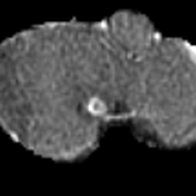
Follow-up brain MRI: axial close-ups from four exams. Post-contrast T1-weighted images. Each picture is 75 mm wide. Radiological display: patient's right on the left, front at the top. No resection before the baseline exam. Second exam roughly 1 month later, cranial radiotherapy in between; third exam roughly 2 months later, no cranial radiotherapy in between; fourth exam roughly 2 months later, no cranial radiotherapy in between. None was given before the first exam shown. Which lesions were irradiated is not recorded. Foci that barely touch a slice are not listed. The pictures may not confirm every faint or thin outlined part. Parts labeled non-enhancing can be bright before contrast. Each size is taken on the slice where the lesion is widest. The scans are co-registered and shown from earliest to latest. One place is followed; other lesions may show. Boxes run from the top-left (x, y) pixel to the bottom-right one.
First exam: 10 × 9 mm, 0.21 mL, box (83, 95) to (107, 117).
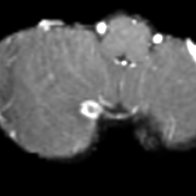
Second exam: 10 × 7 mm, 0.21 mL, box (79, 100) to (102, 118).
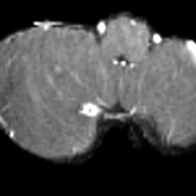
Third exam: 9 × 5 mm, 0.15 mL, box (79, 103) to (102, 117).
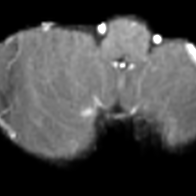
Fourth exam: 7 × 2 mm, 0.08 mL, box (78, 105) to (94, 118).
Findings: A metastasis in the right cerebellar hemisphere is followed. On the second exam, it measures 10 mm against 10 mm before (volume 0.21 to 0.21 mL). On the third exam, it measures 9 mm, previously 10 mm (volume 0.21 to 0.15 mL). On the fourth exam, it is smaller: 7 mm, previously 9 mm (volume 0.15 to 0.08 mL).
Impression: Smaller lesion in the right cerebellar hemisphere.